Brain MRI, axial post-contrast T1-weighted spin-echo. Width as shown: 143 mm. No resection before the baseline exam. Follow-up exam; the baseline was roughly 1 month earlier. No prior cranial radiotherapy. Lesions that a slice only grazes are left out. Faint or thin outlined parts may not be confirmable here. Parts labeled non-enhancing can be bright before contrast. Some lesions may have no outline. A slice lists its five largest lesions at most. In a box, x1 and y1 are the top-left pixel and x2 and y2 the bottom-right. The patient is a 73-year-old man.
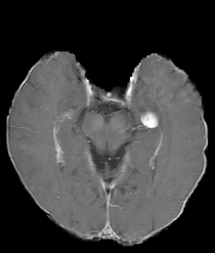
- A metastasis in the left cerebral hemisphere measures 13 × 13 mm. Position: box x1=141 y1=112 x2=159 y2=130.